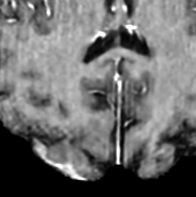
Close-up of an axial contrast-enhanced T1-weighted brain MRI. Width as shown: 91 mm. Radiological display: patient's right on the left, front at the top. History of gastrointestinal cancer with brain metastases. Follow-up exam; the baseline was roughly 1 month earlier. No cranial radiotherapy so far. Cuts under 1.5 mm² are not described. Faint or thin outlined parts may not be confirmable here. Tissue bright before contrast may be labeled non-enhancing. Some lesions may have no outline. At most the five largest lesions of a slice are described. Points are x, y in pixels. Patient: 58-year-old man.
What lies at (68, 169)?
Enhancing tissue at the cavity margin, 19 mm from end to end in two parts, lies over the right frontoparietal region.